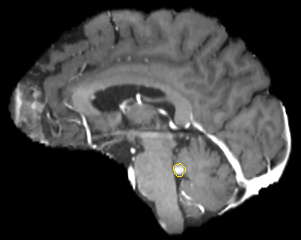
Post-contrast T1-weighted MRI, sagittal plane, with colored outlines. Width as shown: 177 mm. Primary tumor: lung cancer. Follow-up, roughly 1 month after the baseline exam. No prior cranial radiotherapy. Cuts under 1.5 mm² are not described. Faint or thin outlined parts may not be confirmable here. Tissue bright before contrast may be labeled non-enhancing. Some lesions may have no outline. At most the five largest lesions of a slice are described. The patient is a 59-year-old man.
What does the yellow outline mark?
Near the midline there is an enhancing nodule, 7 × 7 mm.